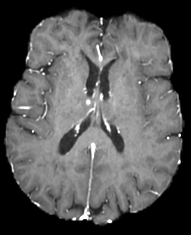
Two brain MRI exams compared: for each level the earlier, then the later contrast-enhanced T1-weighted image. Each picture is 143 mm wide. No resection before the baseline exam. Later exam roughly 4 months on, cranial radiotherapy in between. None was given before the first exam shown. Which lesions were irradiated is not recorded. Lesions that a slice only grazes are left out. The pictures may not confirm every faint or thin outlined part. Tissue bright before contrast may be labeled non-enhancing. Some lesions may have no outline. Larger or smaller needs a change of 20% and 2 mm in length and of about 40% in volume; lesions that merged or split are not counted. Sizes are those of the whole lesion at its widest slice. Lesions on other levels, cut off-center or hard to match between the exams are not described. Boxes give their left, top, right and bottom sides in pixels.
Level 1, earlier: lesion near the midline, 6 mm, box left=85, top=98, right=91, bottom=106.
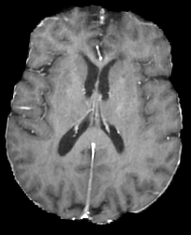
Level 1, later: the lesion near the midline is smaller: 3 mm, previously 6 mm (volume 0.07 to 0.005 mL), box left=85, top=101, right=88, bottom=105.
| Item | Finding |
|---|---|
| Outlined metastases | 1 earlier, 1 later |
| Their volume | 0.07 to 0.005 mL |
| Changes | one smaller |